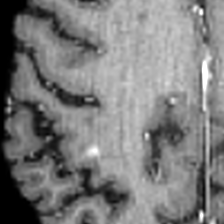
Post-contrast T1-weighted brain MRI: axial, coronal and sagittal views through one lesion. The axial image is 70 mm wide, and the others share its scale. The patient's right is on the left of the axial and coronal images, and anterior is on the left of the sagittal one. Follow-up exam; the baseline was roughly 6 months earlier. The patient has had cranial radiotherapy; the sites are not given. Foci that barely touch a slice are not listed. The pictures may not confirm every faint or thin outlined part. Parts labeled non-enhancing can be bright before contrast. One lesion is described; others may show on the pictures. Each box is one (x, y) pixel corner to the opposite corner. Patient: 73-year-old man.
Axial: 6 × 5 mm, box (84, 142) to (100, 158).
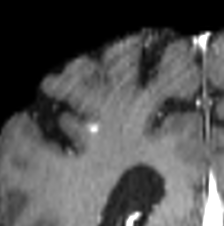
Coronal: 5 mm, box (85, 125) to (100, 136).
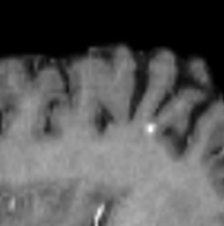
Sagittal: 5 × 4 mm, box (142, 125) to (158, 136).
There is a metastasis in the right parietal lobe. Overall size: 6 × 5 mm axially, 4 mm craniocaudally; volume 0.04 mL.